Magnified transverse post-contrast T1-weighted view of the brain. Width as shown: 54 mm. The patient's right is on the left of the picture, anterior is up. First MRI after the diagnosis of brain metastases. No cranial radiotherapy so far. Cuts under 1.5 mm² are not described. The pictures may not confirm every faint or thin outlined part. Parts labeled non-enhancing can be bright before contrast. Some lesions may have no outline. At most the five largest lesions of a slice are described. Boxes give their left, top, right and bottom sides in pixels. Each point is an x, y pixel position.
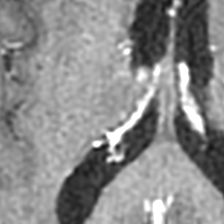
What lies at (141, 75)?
An enhancing lesion, 4 mm, lies near the midline.
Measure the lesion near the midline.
About 4 mm.
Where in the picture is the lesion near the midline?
Box left=135, top=69, right=148, bottom=84.